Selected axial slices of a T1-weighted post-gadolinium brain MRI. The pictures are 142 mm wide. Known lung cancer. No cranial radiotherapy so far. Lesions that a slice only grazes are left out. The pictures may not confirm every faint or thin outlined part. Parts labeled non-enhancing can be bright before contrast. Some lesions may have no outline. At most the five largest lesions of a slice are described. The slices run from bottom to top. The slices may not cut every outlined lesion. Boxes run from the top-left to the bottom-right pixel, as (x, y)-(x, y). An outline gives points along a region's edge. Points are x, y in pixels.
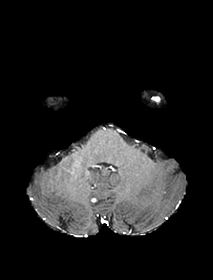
Slice 1: Enhancing nodule in the right medial cerebellum, 5 × 4 mm, box (90, 197)-(98, 203).
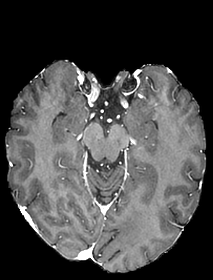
Slice 2: Metastatic lesion in the left temporal lobe, 2 mm, box (152, 144)-(155, 146).
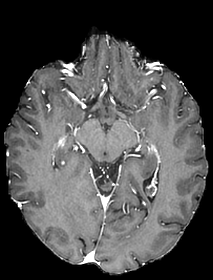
Slice 3: Enhancing lesion in the right temporal lobe, 4 mm, box (61, 161)-(65, 165); enhancing nodule in the left fronto-insular region, 3 mm, box (150, 78)-(153, 81).
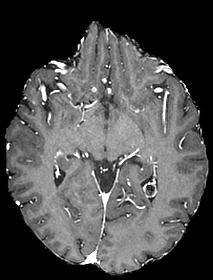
Slice 4: Enhancing nodule in the right temporal lobe, 2 mm, box (32, 101)-(35, 104); enhancing nodule in the right cerebral hemisphere, 4 mm, box (91, 86)-(97, 92); enhancing nodule in the left frontal region, 2 mm, box (126, 42)-(129, 45).
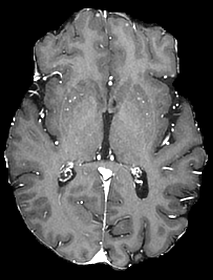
Slice 5: Enhancing metastasis in the paramedian frontal region, 4 mm, box (95, 13)-(101, 17); enhancing metastasis in the left frontal lobe, 3 mm, box (125, 23)-(129, 27); enhancing metastasis in the left frontal lobe, 2 mm, box (171, 74)-(174, 77).
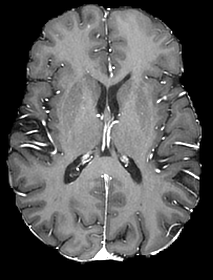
Slice 6: Enhancing lesion in the right frontal lobe, 3 mm, box (87, 24)-(90, 28); metastasis in the paramedian frontal region, 2 mm, box (102, 18)-(105, 21); metastasis in the left fronto-insular region, 4 mm, box (163, 95)-(168, 100).
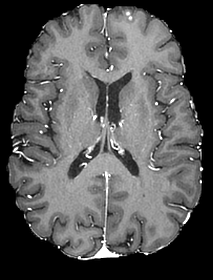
Slice 7: Enhancing lesion in the left frontal lobe, 7 × 4 mm, box (126, 12)-(132, 21).
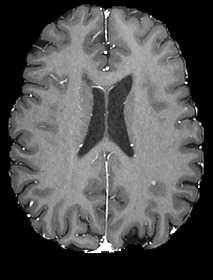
Slice 8: Enhancing nodule in the left parietal lobe, 4 mm, box (150, 181)-(155, 185); enhancing lesion in the left frontal lobe, 2 mm, box (185, 107)-(187, 110).
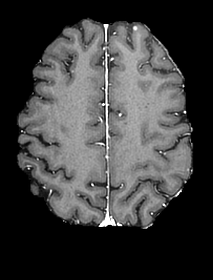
Slice 9: Metastasis in the right frontal lobe, 2 mm, box (71, 70)-(74, 72); enhancing metastasis in the left frontal lobe, 3 mm, box (133, 26)-(137, 30); enhancing metastasis in the left frontoparietal region, 2 mm, box (164, 152)-(166, 155); enhancing nodule in the left parietal lobe, 2 mm, box (187, 168)-(190, 171).
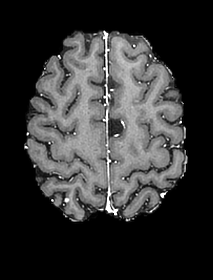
Slice 10: Enhancing metastasis in the right parietal lobe, 4 mm, box (64, 197)-(69, 203).
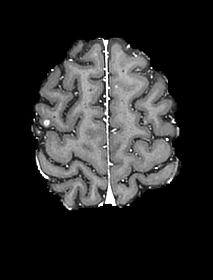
Slice 11: Enhancing lesion in the right frontal region, 2 mm, box (38, 131)-(40, 133); metastasis in the right frontal lobe, 5 × 4 mm, box (43, 120)-(50, 126); enhancing metastasis in the paramedian frontal region, 3 mm, box (115, 85)-(118, 88); poorly enhancing lesion in the left frontoparietal region, 2 mm, box (162, 182)-(164, 184).
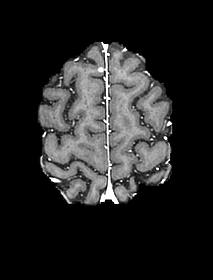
Slice 12: Enhancing nodule in the paramedian frontal region, 4 mm, box (98, 68)-(104, 72).
Outlined metastases on these slices: 26. The largest by volume lies in the left frontal lobe and measures 7 × 4 mm.